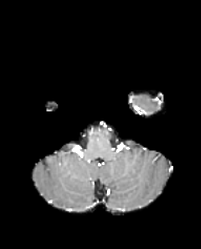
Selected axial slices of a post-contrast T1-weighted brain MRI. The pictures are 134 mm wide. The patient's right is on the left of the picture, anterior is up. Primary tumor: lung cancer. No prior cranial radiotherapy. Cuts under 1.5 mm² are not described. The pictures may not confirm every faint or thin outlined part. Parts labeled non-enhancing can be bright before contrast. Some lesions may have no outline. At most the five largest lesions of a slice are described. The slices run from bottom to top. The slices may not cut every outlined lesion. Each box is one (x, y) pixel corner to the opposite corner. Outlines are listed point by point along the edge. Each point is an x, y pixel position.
Slice 1: No metastasis recorded here.
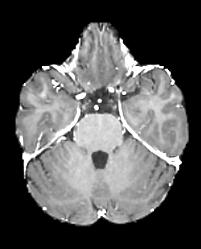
Slice 2: No metastasis is outlined at this level.
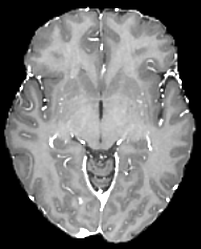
Slice 3: Enhancing nodule near the tentorium on the right, 6 × 4 mm, (80, 199).
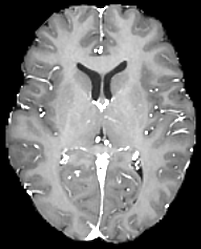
Slice 4: Faint lesion in the left occipital lobe, 2 mm, (140, 228).
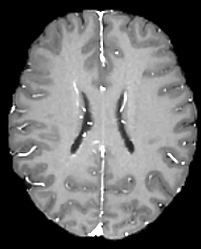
Slice 5: No metastasis recorded here.
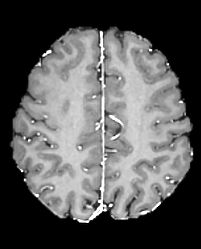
Slice 6: Lesion in the right parietal lobe, 4 mm, (41, 138).
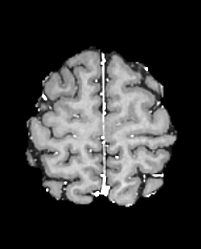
Slice 7: No lesion marked on this slice.
{"metastases": "3, total 0.08 mL", "largest by volume": "6 × 4 mm near the tentorium on the right"}